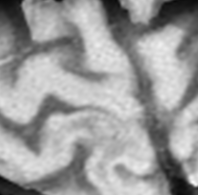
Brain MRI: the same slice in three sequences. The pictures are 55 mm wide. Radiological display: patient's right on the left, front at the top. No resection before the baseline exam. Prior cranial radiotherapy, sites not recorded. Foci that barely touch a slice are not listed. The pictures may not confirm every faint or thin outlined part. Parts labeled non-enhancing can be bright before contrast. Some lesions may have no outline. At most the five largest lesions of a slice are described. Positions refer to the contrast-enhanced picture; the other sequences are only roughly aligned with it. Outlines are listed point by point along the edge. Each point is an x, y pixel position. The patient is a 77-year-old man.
Unenhanced T1-weighted image.
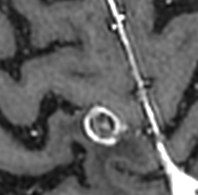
Post-contrast T1-weighted image.
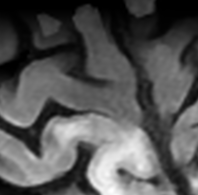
FLAIR image.
Findings: There is a metastatic lesion in the right frontoparietal region, measuring 12 × 10 mm. A rim of enhancement surrounds a non-enhancing core. T2/FLAIR-bright signal around it, in keeping with edema, spans 30 × 22 mm. Position: outline 95,105 110,108 123,121 123,135 112,146 91,141 83,130 83,116.
Impression: Metastatic lesion in the right frontoparietal region.